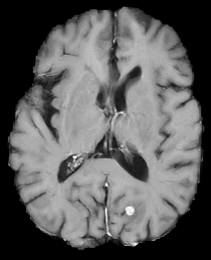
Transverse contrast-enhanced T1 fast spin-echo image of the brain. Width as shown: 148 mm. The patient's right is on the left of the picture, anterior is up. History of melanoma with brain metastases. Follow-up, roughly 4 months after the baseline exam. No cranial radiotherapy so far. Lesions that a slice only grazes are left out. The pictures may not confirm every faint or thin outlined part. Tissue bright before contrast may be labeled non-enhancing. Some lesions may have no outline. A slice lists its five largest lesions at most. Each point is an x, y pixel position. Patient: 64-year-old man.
Findings: In the left parieto-occipital region there is a metastasis, 9 × 9 mm. Location in the picture: (130, 209).
Impression: Enhancing lesion in the left parieto-occipital region.